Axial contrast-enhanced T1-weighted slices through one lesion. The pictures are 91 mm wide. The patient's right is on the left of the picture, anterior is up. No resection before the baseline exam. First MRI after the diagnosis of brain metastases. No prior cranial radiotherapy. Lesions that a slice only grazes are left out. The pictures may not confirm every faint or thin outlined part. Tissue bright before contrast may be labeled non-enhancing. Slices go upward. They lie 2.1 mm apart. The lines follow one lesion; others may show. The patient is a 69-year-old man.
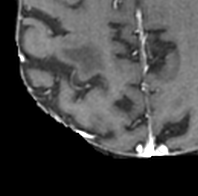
Slice 1: the lesion has no outline here.
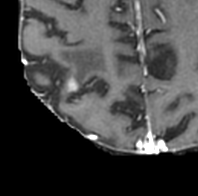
Slice 2: 8 × 7 mm.
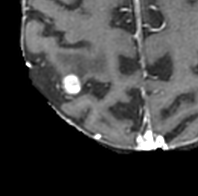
Slice 3: 10 × 10 mm.
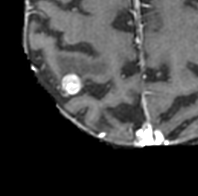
Slice 4: 11 × 11 mm.
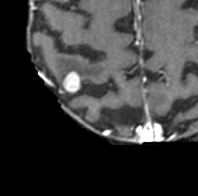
Slice 5: 12 × 9 mm.
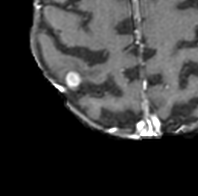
Slice 6: 10 × 8 mm.
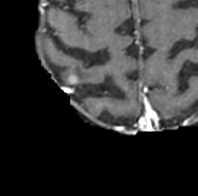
Slice 7: 6 × 5 mm.
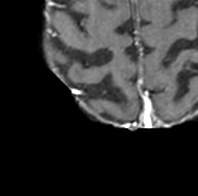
Slice 8: the lesion has no outline here.
- There is an enhancing metastasis in the right parietal lobe.
- It measures 12 × 9 mm in the axial plane and 12 mm in total height, with a volume of 0.66 mL.